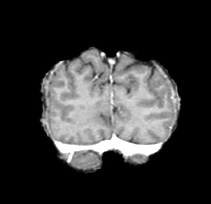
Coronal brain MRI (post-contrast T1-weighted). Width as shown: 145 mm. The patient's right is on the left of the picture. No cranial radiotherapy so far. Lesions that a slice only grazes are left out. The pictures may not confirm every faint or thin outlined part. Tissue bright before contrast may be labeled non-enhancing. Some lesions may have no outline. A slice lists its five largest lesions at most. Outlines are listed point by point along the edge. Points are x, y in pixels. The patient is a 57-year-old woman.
Findings: Two lesions are outlined on this slice. A thin, surface-based enhancing metastasis over the right parieto-occipital region measures 33 mm from end to end in two parts. In the picture: parts at outline 60,61 63,61 59,66 58,69 53,73 53,75 51,77 50,82 48,84 48,87 49,88 48,91 48,94 45,94 46,92 46,90 45,89 45,85 46,85 45,84 45,80 48,80 49,79 49,77 50,76 50,71 51,70 53,70 55,68 55,65 56,65 and outline 47,99 49,100 49,106 47,106. A thin, surface-based enhancing metastasis over the left parieto-occipital region measures 30 mm from end to end in two parts. Position: parts at outline 160,68 165,72 167,78 160,73 and outline 167,79 170,80 171,84 173,88 175,90 175,97 177,99 179,97 180,98 180,107 178,107 176,105 174,107 172,103 172,100 171,99 171,96 172,95 171,93 172,92 170,90 170,86 167,83.
Impression: Multiple brain metastases.